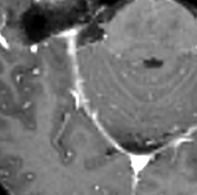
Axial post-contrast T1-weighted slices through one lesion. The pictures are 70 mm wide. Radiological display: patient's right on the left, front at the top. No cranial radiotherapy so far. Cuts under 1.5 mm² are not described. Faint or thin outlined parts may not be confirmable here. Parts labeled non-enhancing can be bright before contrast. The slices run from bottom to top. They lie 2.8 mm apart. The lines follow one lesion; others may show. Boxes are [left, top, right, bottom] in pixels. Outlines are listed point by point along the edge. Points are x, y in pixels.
Slice 1: the lesion has no outline here.
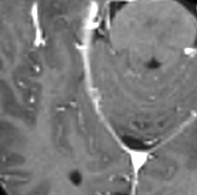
Slice 2: 6 × 2 mm, faint, outline 127,70 130,70 133,74 140,74 141,75 141,80 138,80 135,76 127,75 126,74.
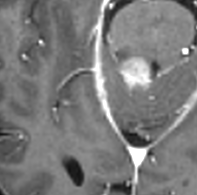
Slice 3: 13 × 11 mm, box [121, 56, 151, 88].
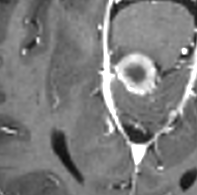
Slice 4: 17 × 15 mm, with a non-enhancing core, box [115, 51, 157, 96].
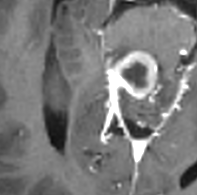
Slice 5: 18 × 16 mm, with a non-enhancing core, box [112, 51, 157, 100].
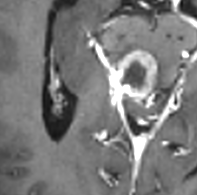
Slice 6: 20 × 16 mm, with a non-enhancing core, box [112, 49, 157, 104].
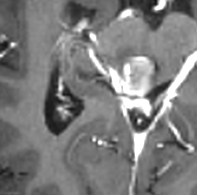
Slice 7: 17 × 13 mm, box [117, 54, 155, 102].
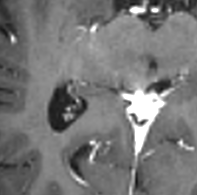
Slice 8: 5 mm, faint, box [133, 76, 145, 89].
The images show a metastasis in the posterior fossa, near the midline. It measures 20 × 16 mm in the axial plane and 18 mm in total height, with a volume of 2.5 mL. The non-enhancing core makes up 17% of its volume.